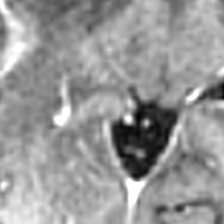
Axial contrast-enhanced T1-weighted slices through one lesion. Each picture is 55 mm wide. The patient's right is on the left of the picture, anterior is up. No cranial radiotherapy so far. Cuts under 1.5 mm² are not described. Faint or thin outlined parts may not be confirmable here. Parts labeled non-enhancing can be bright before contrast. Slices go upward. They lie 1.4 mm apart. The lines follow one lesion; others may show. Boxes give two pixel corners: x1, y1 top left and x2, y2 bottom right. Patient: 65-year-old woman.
Slice 1: the lesion has no outline here.
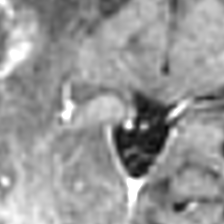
Slice 2: 8 × 6 mm, box x1=88 y1=96 x2=120 y2=117.
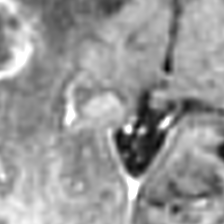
Slice 3: 8 × 6 mm, box x1=88 y1=91 x2=120 y2=117.
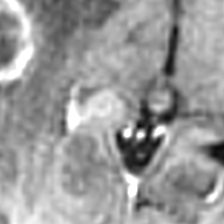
Slice 4: 12 × 7 mm, box x1=79 y1=88 x2=126 y2=117.
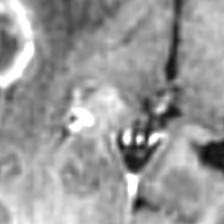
Slice 5: 11 × 9 mm, box x1=88 y1=88 x2=126 y2=132.
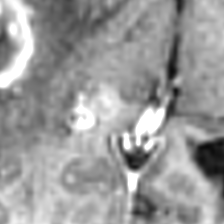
Slice 6: 11 × 10 mm, box x1=82 y1=82 x2=126 y2=123.
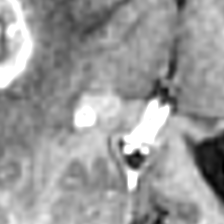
Slice 7: 8 × 8 mm, box x1=88 y1=88 x2=120 y2=117.
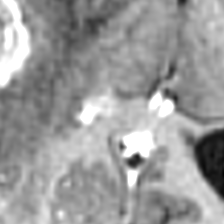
Slice 8: 8 × 8 mm, box x1=89 y1=88 x2=117 y2=117.
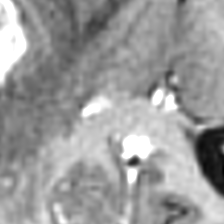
Slice 9: 5 × 3 mm, box x1=91 y1=96 x2=103 y2=117.
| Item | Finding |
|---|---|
| Lesion | enhancing metastasis on the right |
| Size | 12 × 7 mm axial, 10 mm high, 0.46 mL |